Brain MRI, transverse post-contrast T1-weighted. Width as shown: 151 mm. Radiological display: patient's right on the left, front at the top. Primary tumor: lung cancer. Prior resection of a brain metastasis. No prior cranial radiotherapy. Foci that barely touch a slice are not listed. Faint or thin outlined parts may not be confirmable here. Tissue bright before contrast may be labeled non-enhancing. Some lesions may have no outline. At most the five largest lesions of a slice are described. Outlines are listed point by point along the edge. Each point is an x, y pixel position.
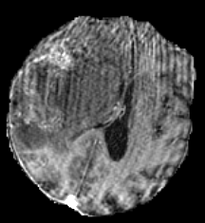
{"cavity": "in the right cerebral hemisphere, 37 × 25 mm; outline (56, 39) (69, 52) (70, 67) (69, 70) (62, 75) (57, 85) (54, 85) (51, 89) (48, 89) (47, 86) (44, 88) (44, 79) (51, 67) (47, 61) (41, 66) (38, 66) (36, 61) (38, 60) (39, 50) (50, 44)"}